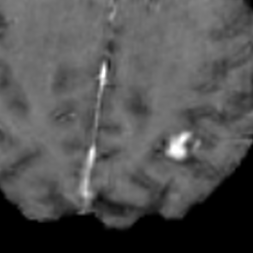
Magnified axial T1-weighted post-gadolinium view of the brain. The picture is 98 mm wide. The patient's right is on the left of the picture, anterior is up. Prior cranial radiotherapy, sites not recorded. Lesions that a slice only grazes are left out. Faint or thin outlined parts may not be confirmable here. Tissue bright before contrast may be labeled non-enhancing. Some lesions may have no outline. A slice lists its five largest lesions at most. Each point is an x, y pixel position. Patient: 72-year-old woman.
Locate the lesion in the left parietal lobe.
(183, 145).
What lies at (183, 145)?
An enhancing metastasis in the left parietal lobe measures 15 × 11 mm.
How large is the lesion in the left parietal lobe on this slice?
About 15 × 11 mm.